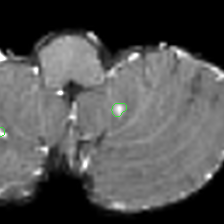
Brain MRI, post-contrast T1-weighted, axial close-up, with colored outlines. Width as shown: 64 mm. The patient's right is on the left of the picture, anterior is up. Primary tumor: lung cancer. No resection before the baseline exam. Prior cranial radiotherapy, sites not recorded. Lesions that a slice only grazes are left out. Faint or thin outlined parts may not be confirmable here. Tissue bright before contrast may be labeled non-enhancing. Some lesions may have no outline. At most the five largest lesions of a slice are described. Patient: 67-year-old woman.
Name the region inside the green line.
An enhancing nodule in the right cerebellar hemisphere measures 2 mm in the part shown. An enhancing metastasis, 4 mm, lies in the left cerebellar hemisphere.